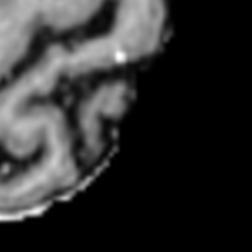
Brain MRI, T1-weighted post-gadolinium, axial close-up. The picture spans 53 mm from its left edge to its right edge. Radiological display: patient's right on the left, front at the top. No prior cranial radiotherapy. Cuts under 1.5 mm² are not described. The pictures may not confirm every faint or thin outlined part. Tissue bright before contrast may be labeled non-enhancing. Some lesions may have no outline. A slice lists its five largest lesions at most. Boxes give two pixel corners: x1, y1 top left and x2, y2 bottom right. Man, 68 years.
There is an enhancing nodule in the left frontoparietal region, measuring 3 mm. Location in the picture: box x1=116 y1=49 x2=127 y2=64.